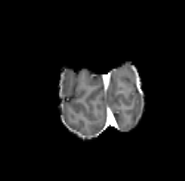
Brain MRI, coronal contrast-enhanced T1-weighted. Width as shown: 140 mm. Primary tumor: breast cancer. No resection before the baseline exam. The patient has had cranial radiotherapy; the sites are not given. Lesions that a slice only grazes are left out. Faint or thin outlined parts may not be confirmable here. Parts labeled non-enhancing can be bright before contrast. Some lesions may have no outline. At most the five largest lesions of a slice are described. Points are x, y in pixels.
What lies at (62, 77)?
Over the right cerebral hemisphere there is a plaque-like enhancing deposit, 58 mm from end to end in three parts.